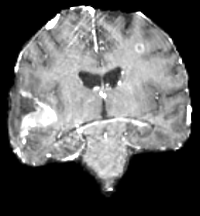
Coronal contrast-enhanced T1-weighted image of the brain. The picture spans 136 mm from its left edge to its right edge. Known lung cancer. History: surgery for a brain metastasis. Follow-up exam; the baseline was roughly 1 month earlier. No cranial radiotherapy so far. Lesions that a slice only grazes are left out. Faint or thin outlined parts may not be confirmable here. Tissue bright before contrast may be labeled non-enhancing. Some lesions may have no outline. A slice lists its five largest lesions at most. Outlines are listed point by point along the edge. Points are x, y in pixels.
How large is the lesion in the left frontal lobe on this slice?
About 8 × 8 mm.
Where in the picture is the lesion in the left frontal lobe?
Outline 137,43 144,43 145,46 144,52 142,53 135,52 135,44.